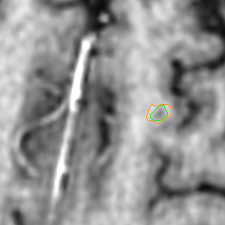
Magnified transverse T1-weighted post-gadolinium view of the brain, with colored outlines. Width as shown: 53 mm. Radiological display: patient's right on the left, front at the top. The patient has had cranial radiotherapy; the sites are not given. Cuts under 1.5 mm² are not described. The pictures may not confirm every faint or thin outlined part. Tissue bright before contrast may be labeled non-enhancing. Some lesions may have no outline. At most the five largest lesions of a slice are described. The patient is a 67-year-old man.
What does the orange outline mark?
There is a lesion in the left frontal lobe, measuring 6 × 5 mm.
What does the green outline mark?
The non-enhancing core, 4 mm.